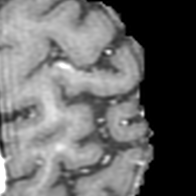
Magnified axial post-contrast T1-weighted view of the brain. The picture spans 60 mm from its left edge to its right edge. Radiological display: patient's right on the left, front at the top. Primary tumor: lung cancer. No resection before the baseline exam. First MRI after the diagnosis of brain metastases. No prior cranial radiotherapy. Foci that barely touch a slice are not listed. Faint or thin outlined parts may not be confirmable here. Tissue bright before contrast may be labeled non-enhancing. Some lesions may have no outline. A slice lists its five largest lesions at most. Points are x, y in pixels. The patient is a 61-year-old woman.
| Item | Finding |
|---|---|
| Lesion 1 | poorly enhancing lesion in the left frontoparietal region, 2 mm; (47, 114) |
| Lesion 2 | lesion in the left frontoparietal region, 9 × 4 mm, with a part labeled non-enhancing; (59, 66) |
| Lesion 3 | metastatic lesion in the left parietal lobe, 5 mm; (58, 147) |